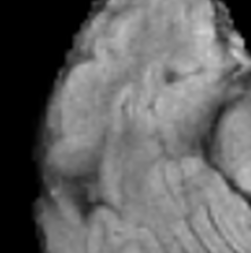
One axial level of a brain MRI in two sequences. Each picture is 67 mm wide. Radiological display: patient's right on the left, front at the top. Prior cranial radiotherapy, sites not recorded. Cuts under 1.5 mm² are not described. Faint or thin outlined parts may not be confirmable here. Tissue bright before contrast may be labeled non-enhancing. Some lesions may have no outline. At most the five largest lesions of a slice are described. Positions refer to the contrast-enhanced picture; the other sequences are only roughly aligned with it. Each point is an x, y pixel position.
T2 FLAIR image.
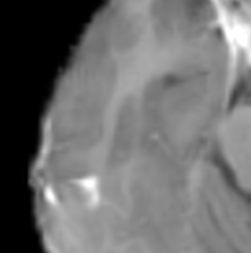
Contrast-enhanced T1-weighted image.
{"cavity": "in the right temporal lobe, 9 × 5 mm; (104, 182)", "lesion 1": "enhancement along the surgical cavity in the right temporal lobe, 9 × 6 mm, no edema outlined; (89, 184)"}